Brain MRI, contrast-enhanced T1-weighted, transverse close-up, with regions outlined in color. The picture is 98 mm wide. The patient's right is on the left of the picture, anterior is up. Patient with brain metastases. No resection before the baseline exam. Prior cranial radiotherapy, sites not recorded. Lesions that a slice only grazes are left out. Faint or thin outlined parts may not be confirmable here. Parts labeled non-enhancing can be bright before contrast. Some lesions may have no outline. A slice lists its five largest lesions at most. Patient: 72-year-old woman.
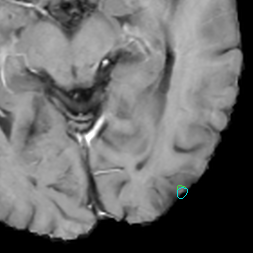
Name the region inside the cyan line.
The non-enhancing core, 4 mm.
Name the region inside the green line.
A largely non-enhancing lesion, 5 mm, lies at the surface of the left occipital region.